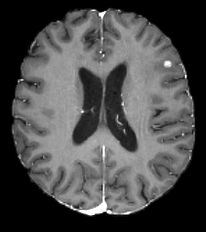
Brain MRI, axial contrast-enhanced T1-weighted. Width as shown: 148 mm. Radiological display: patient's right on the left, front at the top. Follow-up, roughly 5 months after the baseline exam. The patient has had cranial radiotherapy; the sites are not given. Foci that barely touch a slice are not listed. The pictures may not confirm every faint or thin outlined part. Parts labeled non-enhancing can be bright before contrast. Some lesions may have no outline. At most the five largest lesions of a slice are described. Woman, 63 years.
{"lesion 1": "enhancing metastasis in the left frontal lobe, 7 × 7 mm"}